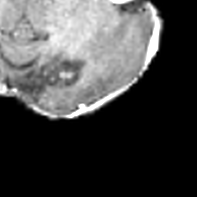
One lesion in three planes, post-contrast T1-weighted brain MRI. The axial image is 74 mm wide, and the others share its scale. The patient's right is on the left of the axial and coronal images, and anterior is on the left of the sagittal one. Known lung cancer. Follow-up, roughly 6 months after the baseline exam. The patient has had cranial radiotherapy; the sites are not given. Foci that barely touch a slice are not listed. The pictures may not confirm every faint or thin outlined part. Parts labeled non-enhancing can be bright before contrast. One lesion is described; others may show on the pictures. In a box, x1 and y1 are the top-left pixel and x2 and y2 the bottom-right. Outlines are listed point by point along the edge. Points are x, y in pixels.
Axial: 5 × 3 mm, outline 61,72 72,73 70,78 60,78 59,74.
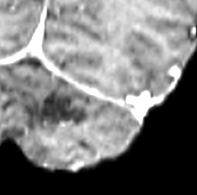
Coronal: 5 × 3 mm, faint, outline 69,120 72,120 73,123 69,127 61,127 59,125 60,121 68,121.
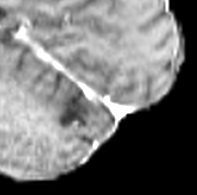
Sagittal: 3 mm, faint, box x1=72 y1=119 x2=78 y2=127.
Findings: There is enhancing tissue at the cavity margin in the left cerebellar hemisphere. It extends over 5 mm in the axial plane and 3 mm in height; volume 0.02 mL.